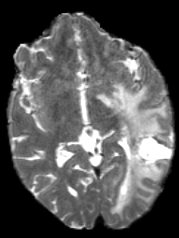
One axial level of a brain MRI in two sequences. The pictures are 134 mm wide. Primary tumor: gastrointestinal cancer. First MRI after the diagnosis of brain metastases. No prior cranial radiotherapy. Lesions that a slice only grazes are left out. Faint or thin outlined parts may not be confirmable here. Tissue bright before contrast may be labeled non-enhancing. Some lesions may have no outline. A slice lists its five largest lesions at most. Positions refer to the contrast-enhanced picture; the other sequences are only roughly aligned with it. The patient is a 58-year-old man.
T2-weighted image.
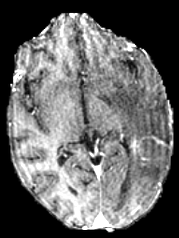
Contrast-enhanced T1-weighted image.
A resection cavity of 35 × 22 mm lies in the left temporal lobe. T2/FLAIR-bright signal of 102 × 56 mm, edema or treatment change, borders it. Enhancement along the surgical cavity in the left temporal lobe measures 27 × 21 mm in four parts. The bright signal around the cavity reaches it.